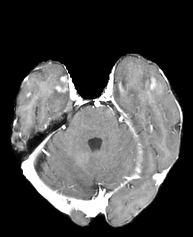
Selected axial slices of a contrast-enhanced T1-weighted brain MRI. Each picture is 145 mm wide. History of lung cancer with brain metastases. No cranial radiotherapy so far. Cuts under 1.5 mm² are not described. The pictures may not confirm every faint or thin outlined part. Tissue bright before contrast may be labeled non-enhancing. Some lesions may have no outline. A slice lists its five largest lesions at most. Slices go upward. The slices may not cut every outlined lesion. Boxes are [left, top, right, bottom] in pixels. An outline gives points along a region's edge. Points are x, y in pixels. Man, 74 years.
Slice 1: Enhancing nodule in the right temporal lobe, 4 mm; enhancing metastasis in the right temporal lobe, 15 × 9 mm in two parts; faint lesion in the right occipital region, 2 mm, box [82, 223, 85, 224].
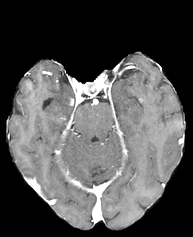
Slice 2: Enhancing lesion in the right temporal lobe, 6 × 4 mm; faint lesion in the left temporal lobe, 5 × 5 mm, box [177, 122, 183, 127].
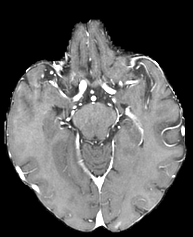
Slice 3: Metastatic lesion in the left occipital region, 7 × 4 mm.
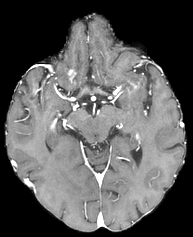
Slice 4: Metastasis in the right frontal lobe, 10 × 7 mm.
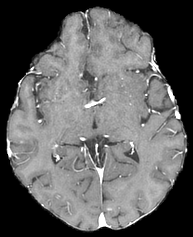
Slice 5: Enhancing nodule in the right temporal lobe, 2 mm; metastasis in the paramedian occipital region, 5 × 3 mm.
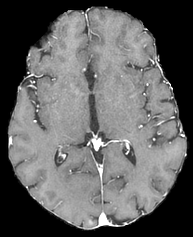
Slice 6: Enhancing nodule in the right occipital lobe, 6 × 4 mm.
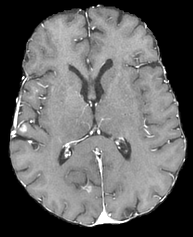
Slice 7: Enhancing metastasis in the right temporal lobe, 7 × 6 mm; metastasis in the right parieto-occipital region, 6 × 5 mm.
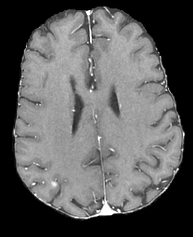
Slice 8: Enhancing nodule in the right parietal lobe, 6 × 5 mm.
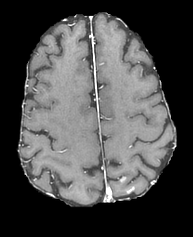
Slice 9: Enhancing lesion in the left parietal lobe, 6 × 4 mm; enhancing nodule in the left parietal lobe, 8 × 4 mm.
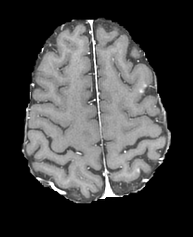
Slice 10: Enhancing lesion in the left parietal lobe, 4 mm; metastatic lesion in the left frontal lobe, 8 × 4 mm.
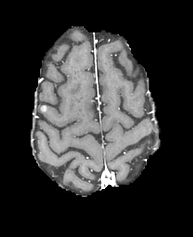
Slice 11: Metastasis in the right frontal lobe, 6 × 6 mm.
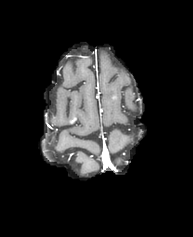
Slice 12: Enhancing nodule in the right frontal lobe, 7 × 4 mm; enhancing metastasis in the left frontal lobe, 4 mm.
Findings: Outlined metastases on these slices: 20. The largest by volume, 15 × 9 mm, is in the right temporal lobe.
Impression: Multiple brain metastases.